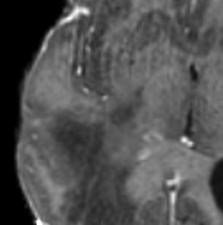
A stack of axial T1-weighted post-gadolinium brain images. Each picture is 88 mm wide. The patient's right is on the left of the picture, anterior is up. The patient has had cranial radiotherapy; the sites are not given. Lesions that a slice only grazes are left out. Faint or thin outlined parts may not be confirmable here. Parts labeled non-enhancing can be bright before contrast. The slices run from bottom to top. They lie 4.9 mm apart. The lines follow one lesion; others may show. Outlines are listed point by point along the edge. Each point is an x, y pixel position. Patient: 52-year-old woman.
Slice 1: the lesion has no outline here.
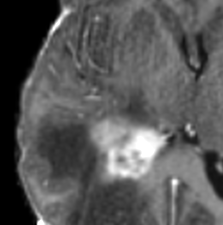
Slice 2: 31 × 27 mm, outline 103,119 124,119 128,124 147,126 166,135 167,143 157,152 154,167 142,179 103,180 103,171 96,171 97,149 90,133.
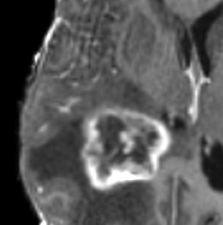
Slice 3: 38 × 35 mm, with a non-enhancing core, outline 102,108 129,108 167,126 172,144 147,183 98,192 85,179 78,155 85,146 83,125.
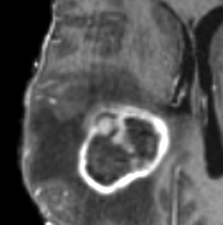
Slice 4: 40 × 34 mm, with a non-enhancing core, outline 116,102 163,115 170,148 148,179 99,197 77,174 77,150 88,114.
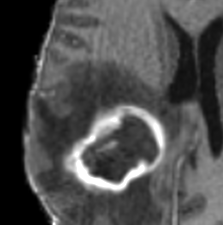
Slice 5: 44 × 33 mm, with a non-enhancing core, outline 119,103 147,108 165,126 165,159 126,190 85,190 62,168 62,157 97,114.
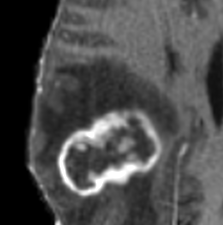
Slice 6: 44 × 30 mm, with a non-enhancing core, outline 135,107 149,115 161,134 157,165 96,197 67,190 57,168 66,138 87,129 99,114.
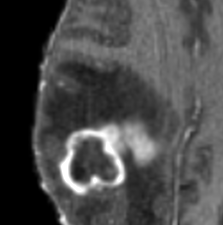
Slice 7: 40 × 28 mm, with a non-enhancing core, outline 110,120 115,124 142,121 155,140 155,159 137,167 128,157 126,179 119,188 93,190 87,196 78,196 66,189 60,177 58,166 65,153 65,140 78,129.
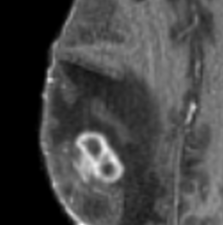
Slice 8: 24 × 18 mm, with a non-enhancing core, outline 83,131 102,133 119,155 124,174 115,183 104,185 93,178 84,183 78,174 73,162 78,158 76,137.
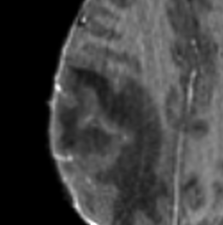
Slice 9: the lesion has no outline here.
- There is a centrally non-enhancing metastasis in the right cerebral hemisphere.
- Overall size: 44 × 33 mm axially, 36 mm craniocaudally; volume 26 mL.
- The non-enhancing core makes up 46% of its volume.